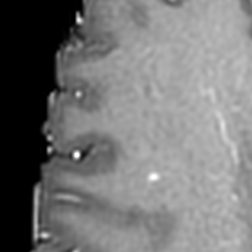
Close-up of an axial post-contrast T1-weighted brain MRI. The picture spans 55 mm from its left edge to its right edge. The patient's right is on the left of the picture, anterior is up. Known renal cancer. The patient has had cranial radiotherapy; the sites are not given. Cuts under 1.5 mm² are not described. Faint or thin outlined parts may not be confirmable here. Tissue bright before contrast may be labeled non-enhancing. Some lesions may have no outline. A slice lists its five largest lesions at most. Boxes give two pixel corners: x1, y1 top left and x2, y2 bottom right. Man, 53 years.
There is an enhancing nodule in the right frontal lobe, measuring 3 mm. Position: box x1=147 y1=170 x2=160 y2=183.